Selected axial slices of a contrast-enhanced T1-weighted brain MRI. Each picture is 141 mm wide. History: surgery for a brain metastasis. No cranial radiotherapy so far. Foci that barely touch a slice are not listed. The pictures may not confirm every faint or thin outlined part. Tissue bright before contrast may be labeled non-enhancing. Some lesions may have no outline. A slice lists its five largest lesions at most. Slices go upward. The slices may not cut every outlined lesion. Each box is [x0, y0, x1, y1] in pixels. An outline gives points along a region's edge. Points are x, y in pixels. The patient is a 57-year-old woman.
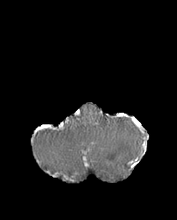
Slice 1: Surgical cavity in the left cerebellar hemisphere, 11 × 6 mm; outline 132,160 135,160 136,164 133,166 133,172 131,173 128,169 128,165 130,161.
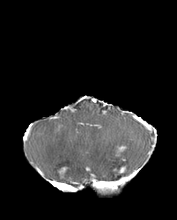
Slice 2: Surgical cavity in the medial cerebellum, mostly on the right, 27 × 14 mm; parts at outline 63,164 68,164 72,167 74,167 79,173 83,169 86,169 88,173 86,180 82,182 77,182 76,183 66,180 64,178 59,180 55,174 55,169 58,165 62,165 and outline 88,155 94,156 98,155 95,158 94,159 95,161 93,162 95,163 99,161 114,161 115,163 119,161 123,165 127,165 129,170 127,173 122,174 118,178 114,177 110,171 114,164 113,163 93,171 90,168 91,165 90,162 87,161 and outline 116,144 127,145 129,147 127,155 125,155 122,158 119,159 111,157 110,156 110,150.
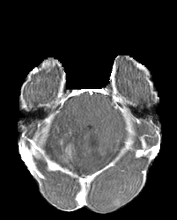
Slice 3: Surgical cavity in the medial cerebellum, mostly on the right, 32 × 17 mm; parts at outline 61,135 69,135 74,139 80,154 82,164 78,171 73,173 62,167 62,152 59,144 and outline 92,157 95,158 97,158 98,161 96,163 93,162 91,162 91,158.
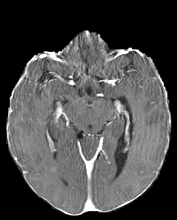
Slice 4: No metastasis recorded here.
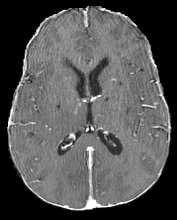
Slice 5: No lesion marked on this slice.
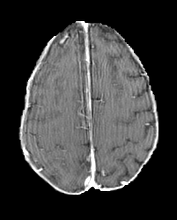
Slice 6: No metastasis recorded here.
No enhancing metastasis is recorded on this study. Surgical cavity in the medial cerebellum, mostly on the right, 62 × 26 mm, with no outlined tumor touching it. Surgical cavity in the left cerebellar hemisphere, 10 × 6 mm, with no outlined tumor touching it.